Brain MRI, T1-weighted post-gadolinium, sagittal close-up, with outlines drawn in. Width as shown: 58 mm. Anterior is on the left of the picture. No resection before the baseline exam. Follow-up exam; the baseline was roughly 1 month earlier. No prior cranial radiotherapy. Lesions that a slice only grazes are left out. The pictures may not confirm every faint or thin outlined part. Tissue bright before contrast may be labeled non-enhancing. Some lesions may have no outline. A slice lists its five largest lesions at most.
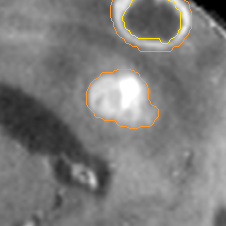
Orange: tumor; yellow: non-enhancing core.
Findings: There is an enhancing mass in the left frontoparietal region, measuring 19 × 14 mm. A ring-enhancing metastasis in the left frontoparietal region measures 21 × 15 mm in the part shown. It enhances as a rim around a non-enhancing center.